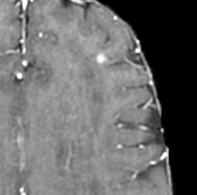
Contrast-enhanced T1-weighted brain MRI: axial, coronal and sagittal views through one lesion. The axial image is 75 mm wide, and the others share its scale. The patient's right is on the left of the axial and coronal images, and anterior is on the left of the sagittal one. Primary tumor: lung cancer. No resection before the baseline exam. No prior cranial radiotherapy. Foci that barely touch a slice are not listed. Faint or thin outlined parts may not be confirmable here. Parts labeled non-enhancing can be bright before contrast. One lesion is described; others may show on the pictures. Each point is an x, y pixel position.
Axial: 6 × 5 mm, (100, 58).
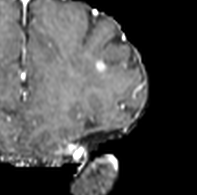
Coronal: 5 × 4 mm, (99, 65).
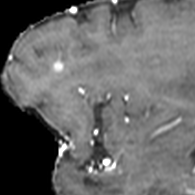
Sagittal: 6 × 5 mm, (58, 65).
- There is a metastasis in the left frontal lobe.
- It measures 6 × 5 mm in the axial plane and 5 mm in total height, with a volume of 0.06 mL.